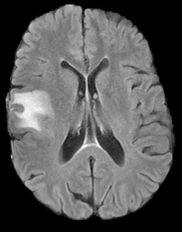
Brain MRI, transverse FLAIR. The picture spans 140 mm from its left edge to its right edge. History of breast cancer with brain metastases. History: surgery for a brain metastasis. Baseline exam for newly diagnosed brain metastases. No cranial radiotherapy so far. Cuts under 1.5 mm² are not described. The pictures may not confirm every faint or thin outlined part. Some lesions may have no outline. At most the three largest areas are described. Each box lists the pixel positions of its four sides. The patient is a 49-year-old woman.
Findings: Bright signal of 40 × 33 mm borders the surgical cavity in the right frontoparietal region. Extent of the bright signal: box left=13, top=90, right=54, bottom=133.
Impression: Perilesional edema.